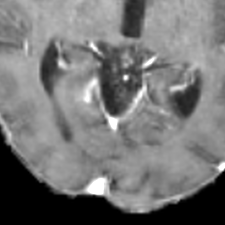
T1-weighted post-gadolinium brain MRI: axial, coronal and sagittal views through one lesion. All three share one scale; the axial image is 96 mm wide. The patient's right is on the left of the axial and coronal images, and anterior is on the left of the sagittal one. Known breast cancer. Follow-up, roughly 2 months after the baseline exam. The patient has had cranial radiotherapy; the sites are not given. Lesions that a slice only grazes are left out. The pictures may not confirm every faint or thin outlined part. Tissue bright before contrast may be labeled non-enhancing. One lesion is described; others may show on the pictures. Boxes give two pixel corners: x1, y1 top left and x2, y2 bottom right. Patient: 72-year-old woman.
Axial: 12 × 6 mm, box x1=82 y1=77 x2=98 y2=103.
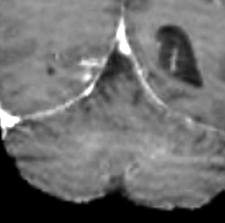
Coronal: 8 × 5 mm, box x1=81 y1=68 x2=92 y2=87.
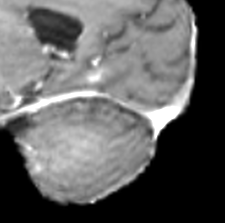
Sagittal: 10 × 9 mm, box x1=85 y1=68 x2=106 y2=87.
The images show an enhancing lesion in the right parieto-occipital region. It measures 12 × 6 mm in the axial plane and 8 mm in total height, with a volume of 0.21 mL. The part labeled non-enhancing makes up 27% of its volume.